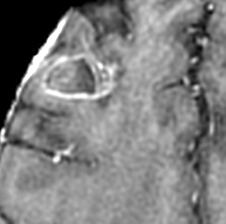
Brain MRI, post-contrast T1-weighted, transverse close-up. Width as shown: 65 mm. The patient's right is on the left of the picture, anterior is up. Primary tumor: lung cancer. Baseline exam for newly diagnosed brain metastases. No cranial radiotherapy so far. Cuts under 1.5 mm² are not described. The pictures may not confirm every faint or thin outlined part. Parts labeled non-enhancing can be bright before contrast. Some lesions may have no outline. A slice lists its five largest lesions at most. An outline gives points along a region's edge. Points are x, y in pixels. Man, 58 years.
{"cavity": "in the right frontal lobe, 16 × 10 mm; outline 81,58 88,60 96,72 105,74 102,84 93,93 63,93 57,90 49,80 53,69", "lesion 1": "enhancing tissue at the cavity margin in the right frontal lobe, 22 mm long and up to 4 mm thick; outline 79,51 113,65 115,86 101,100 54,100 42,91 41,74 56,56, leaving out outline 80,59 89,61 97,73 104,74 102,84 94,92 61,92 56,89 50,81 53,70"}